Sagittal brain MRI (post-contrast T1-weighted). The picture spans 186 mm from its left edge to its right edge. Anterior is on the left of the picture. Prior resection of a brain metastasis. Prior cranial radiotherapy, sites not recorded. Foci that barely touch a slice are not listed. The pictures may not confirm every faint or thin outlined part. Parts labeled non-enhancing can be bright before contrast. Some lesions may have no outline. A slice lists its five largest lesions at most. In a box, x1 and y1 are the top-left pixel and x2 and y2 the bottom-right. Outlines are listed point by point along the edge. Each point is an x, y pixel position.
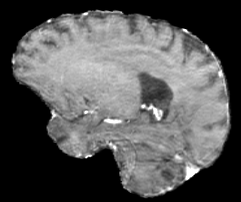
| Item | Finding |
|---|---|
| Cavity | in the right cerebellar hemisphere, 14 × 11 mm; box x1=158 y1=167 x2=176 y2=182 |
| Lesion 1 | enhancement along the surgical cavity in the right cerebellar hemisphere, 20 × 16 mm in three parts, faint; parts at box x1=156 y1=171 x2=161 y2=177 and outline 166,163 168,163 169,166 173,167 175,172 171,171 170,168 166,167 and outline 176,174 178,175 177,178 179,179 179,183 177,183 173,188 168,188 169,186 171,186 173,184 173,179 175,177 175,175 |